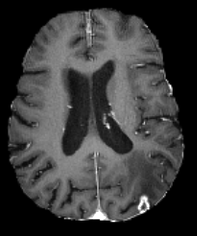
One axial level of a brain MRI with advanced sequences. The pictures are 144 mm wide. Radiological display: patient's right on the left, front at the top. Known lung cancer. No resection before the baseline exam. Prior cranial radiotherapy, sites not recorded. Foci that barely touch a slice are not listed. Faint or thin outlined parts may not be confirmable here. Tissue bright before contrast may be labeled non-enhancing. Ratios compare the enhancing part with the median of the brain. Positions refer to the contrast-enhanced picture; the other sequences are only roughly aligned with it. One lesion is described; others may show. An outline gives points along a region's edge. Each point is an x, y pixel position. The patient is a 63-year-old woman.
Contrast-enhanced T1-weighted image.
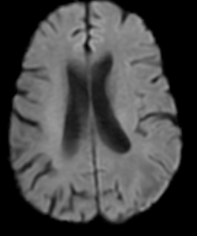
Diffusion-weighted image.
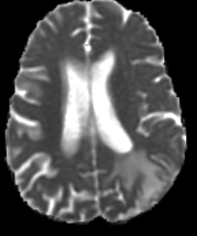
ADC map.
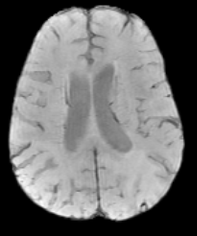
Susceptibility-weighted image.
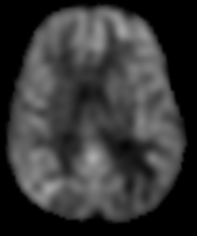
ASL perfusion image.
- In the left parieto-occipital region there is an enhancing lesion, 14 × 9 mm. Its center does not enhance. Position: outline 142,195 148,196 149,209 147,212 143,212 142,214 138,211 137,205 139,203 139,197.
- The ADC of the enhancing part is about 1.7 times that of brain.
- The ASL signal of the enhancing part is about 0.8 times that of brain.